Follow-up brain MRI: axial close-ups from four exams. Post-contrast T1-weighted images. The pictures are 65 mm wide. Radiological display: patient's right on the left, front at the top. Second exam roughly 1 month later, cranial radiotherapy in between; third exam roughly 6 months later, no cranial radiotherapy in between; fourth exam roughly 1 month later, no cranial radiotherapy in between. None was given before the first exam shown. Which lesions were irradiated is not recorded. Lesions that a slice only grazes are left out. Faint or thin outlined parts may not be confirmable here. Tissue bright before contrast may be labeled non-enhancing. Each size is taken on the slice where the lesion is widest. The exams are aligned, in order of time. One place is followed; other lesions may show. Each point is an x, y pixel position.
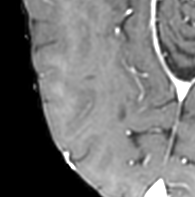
First exam: no lesion outlined at this place.
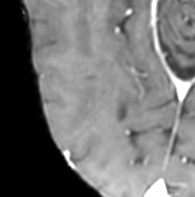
Second exam: no lesion outlined at this place.
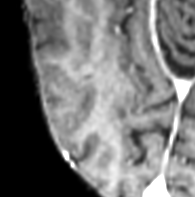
Third exam: no lesion outlined at this place.
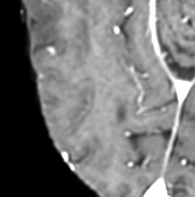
Fourth exam: 4 mm, 0.02 mL, (49, 49).
A lesion in the right temporal lobe is followed. On the second exam, it has no outline yet. On the third exam, it has no outline yet. On the fourth exam, it has newly appeared (4 mm).